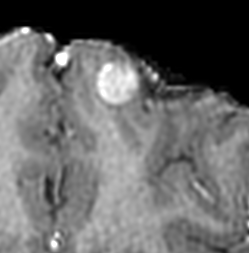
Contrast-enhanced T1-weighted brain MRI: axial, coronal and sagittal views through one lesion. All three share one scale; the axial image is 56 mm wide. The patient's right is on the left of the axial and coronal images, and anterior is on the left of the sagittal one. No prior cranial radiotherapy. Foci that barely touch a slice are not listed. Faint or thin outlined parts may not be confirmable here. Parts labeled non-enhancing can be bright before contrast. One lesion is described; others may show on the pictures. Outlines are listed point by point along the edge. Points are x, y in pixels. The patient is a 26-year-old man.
Axial: 10 × 10 mm, outline 104,63 133,66 137,94 131,101 107,103 98,95 94,76.
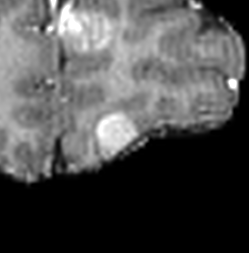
Coronal: 12 × 9 mm, outline 116,111 130,116 136,134 121,152 104,162 95,126 103,114.
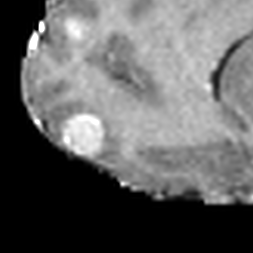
Sagittal: 11 × 10 mm, outline 75,114 97,114 102,122 102,152 93,162 64,143 64,125.
Findings: There is an enhancing lesion in the left frontal lobe. It measures 10 × 10 mm in the axial plane and 11 mm in total height, with a volume of 0.45 mL.